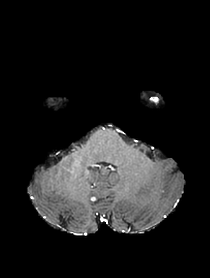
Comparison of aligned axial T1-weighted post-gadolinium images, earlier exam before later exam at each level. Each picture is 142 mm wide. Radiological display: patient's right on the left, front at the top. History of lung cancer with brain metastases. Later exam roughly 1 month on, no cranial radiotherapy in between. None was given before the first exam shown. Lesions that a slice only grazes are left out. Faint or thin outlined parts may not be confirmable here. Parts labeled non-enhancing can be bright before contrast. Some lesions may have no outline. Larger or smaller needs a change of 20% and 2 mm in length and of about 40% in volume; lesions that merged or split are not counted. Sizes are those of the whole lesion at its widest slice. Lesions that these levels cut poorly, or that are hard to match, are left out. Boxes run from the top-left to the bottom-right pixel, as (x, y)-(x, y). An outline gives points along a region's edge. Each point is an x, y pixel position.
Level 1, earlier: lesion in the right medial cerebellum, 5 mm, box (90, 196)-(97, 201).
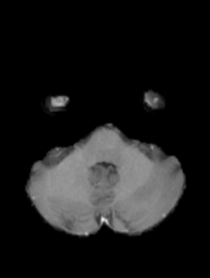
Level 1, later: the lesion in the right medial cerebellum has no outline now; it measured 5 mm.
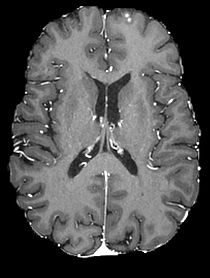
Level 2, earlier: lesion in the left frontal lobe, 7 mm, outline (126, 13) (129, 14) (129, 16) (131, 18) (131, 23) (128, 23) (127, 22) (127, 19) (128, 19) (125, 17) (125, 14).
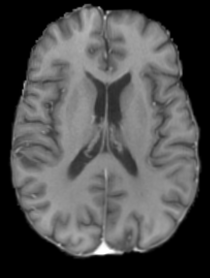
Level 2, later: the lesion in the left frontal lobe has no outline now; it measured 7 mm.
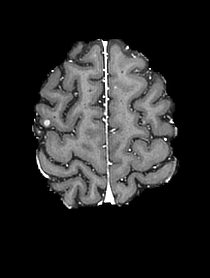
Level 3, earlier: lesion in the right frontal lobe, 5 mm, outline (45, 120) (51, 121) (49, 126) (44, 126) (43, 121); lesion in the paramedian frontal region, 3 mm, box (114, 86)-(117, 89); lesion in the left frontal lobe, 2 mm, box (143, 121)-(145, 123); lesion in the right frontal region, 2 mm, box (38, 131)-(40, 133).
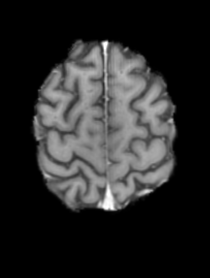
Level 3, later: the lesion in the right frontal lobe has no outline now; it measured 5 mm; the lesion in the paramedian frontal region is not outlined any more (3 mm before); the lesion in the left frontal lobe is no longer outlined (previously 2 mm); the lesion in the right frontal region is not outlined any more (2 mm before).
Among the lesions described: six no longer outlined.